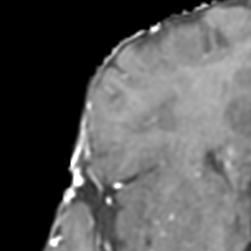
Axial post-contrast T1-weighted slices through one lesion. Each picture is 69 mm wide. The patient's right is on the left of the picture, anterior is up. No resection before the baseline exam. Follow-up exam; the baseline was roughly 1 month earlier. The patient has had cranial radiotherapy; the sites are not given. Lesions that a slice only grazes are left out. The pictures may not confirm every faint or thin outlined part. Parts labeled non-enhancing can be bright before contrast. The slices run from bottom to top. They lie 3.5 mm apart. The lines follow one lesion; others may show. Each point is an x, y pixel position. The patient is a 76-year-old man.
Slice 1: the lesion has no outline here.
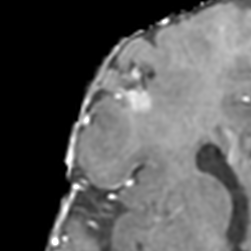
Slice 2: 13 × 8 mm in two parts, parts at (140, 100) and (135, 74).
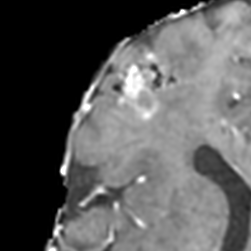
Slice 3: 18 × 17 mm, with a non-enhancing core, (142, 84).
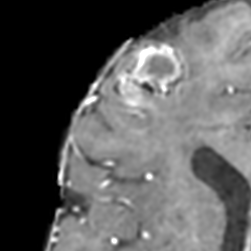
Slice 4: 21 × 16 mm, with a non-enhancing core, (155, 69).
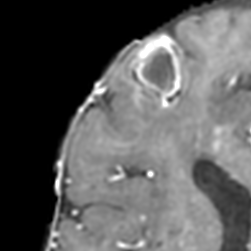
Slice 5: 20 × 16 mm, with a non-enhancing core, (158, 67).
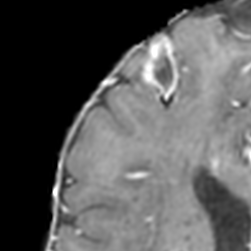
Slice 6: 18 × 11 mm, with a non-enhancing core, (159, 66).
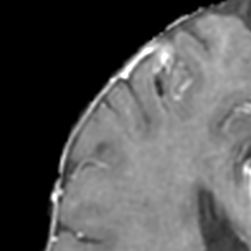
Slice 7: 12 × 8 mm in two parts, parts at (164, 59) and (175, 83).
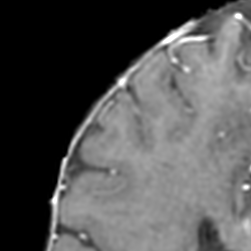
Slice 8: the lesion has no outline here.
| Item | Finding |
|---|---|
| Lesion | metastasis in the right frontal lobe |
| Size | 21 × 16 mm axial, 22 mm high, 2.9 mL |
| Non-enhancing core | 28% |